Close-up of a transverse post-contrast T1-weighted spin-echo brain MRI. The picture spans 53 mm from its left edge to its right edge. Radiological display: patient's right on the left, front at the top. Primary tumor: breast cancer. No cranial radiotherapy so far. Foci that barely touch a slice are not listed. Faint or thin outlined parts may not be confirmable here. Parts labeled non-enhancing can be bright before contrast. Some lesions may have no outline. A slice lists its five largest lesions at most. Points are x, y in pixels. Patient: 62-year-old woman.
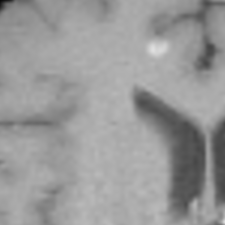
In the right frontal lobe there is a poorly enhancing lesion, 6 × 4 mm. Position: (157, 55).